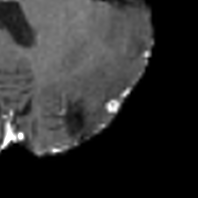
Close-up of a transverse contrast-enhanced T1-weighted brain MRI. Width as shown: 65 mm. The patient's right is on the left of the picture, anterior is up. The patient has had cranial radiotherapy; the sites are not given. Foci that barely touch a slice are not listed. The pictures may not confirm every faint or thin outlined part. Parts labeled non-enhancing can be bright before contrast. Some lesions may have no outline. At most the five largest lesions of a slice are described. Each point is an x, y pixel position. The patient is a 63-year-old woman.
There is an enhancing metastasis in the left cerebellar hemisphere, measuring 5 × 4 mm. In the picture: (112, 105).